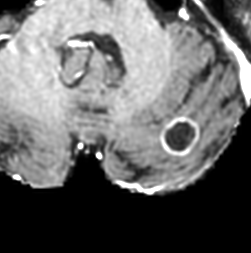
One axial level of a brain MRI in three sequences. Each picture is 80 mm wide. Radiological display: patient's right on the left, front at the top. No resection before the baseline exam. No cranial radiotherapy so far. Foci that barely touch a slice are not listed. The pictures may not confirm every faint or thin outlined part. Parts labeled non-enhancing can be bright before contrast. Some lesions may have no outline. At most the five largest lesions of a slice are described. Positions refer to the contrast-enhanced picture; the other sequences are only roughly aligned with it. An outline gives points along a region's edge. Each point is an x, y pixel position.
Contrast-enhanced T1-weighted image.
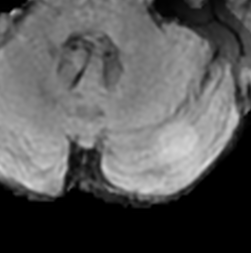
FLAIR image.
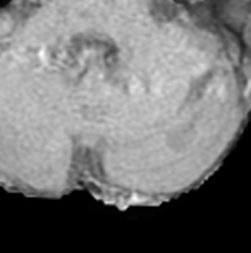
Pre-contrast T1-weighted image.
A centrally non-enhancing metastasis, 15 × 12 mm, lies in the left cerebellar hemisphere. A rim of enhancement surrounds a non-enhancing core. T2/FLAIR-bright signal of 15 × 8 mm, in keeping with edema, is outlined beside it. In the picture: outline 176,116 194,118 200,127 195,148 183,158 166,155 158,139 164,124.